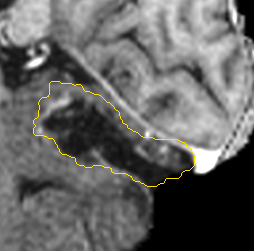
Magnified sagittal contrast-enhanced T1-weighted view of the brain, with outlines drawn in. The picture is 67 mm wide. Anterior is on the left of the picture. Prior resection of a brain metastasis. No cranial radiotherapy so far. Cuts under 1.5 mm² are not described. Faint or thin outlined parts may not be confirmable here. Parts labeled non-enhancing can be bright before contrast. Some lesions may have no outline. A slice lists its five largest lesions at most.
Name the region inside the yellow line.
A resection cavity of 44 × 20 mm lies in the right cerebellar hemisphere.